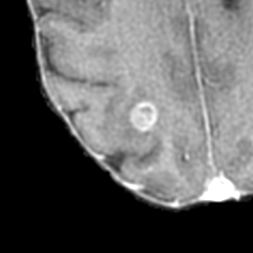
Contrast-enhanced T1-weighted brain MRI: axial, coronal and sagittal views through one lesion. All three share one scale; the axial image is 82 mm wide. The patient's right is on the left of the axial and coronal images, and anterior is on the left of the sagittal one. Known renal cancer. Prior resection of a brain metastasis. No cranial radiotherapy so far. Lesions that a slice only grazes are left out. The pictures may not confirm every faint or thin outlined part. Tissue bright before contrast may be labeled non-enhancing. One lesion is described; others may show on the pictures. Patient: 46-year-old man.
Axial: 10 × 9 mm.
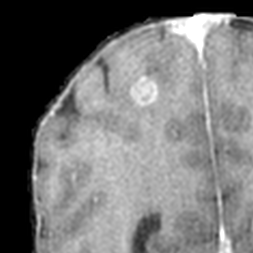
Coronal: 11 × 10 mm.
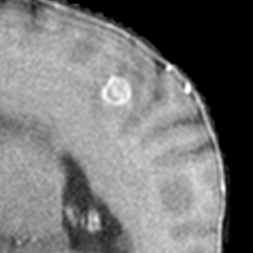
Sagittal: 11 × 11 mm.
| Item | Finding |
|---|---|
| Lesion | enhancing lesion in the right frontoparietal region |
| Size | 10 × 9 mm axial, 10 mm high, 0.50 mL |